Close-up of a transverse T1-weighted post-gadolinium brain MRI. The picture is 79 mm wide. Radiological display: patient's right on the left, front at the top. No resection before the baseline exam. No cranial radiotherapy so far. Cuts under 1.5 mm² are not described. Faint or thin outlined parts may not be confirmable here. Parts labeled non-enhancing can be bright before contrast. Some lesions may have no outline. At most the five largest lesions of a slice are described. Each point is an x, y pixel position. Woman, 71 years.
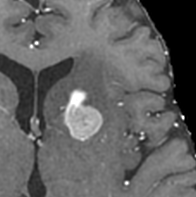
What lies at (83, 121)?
There is a metastasis in the left deep gray matter, measuring 22 × 16 mm.
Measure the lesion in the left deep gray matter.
About 22 × 16 mm.